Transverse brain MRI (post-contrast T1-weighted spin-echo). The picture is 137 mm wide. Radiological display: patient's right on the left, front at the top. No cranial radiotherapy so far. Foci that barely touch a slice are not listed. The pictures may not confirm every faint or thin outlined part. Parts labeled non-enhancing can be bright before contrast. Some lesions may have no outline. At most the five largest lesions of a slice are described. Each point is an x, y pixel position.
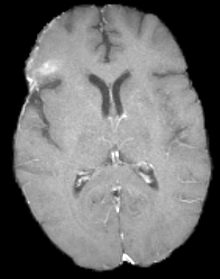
- There is a surgical cavity in the right frontal lobe, 21 × 10 mm on this slice. Position: (54, 67).
- In the right frontal lobe there is enhancing tissue at the cavity margin, 10 mm long and up to 2 mm thick. It is faint on this slice. Location in the picture: (41, 77).